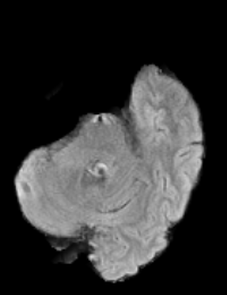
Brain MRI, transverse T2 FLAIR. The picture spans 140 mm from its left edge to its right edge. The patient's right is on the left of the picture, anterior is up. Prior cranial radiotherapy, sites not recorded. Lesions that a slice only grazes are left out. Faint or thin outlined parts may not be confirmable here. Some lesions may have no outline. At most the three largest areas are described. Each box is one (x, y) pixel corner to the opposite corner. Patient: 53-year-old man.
{"edema 1": "13 × 12 mm in the right cerebellar hemisphere; box (16, 178) to (34, 197)"}